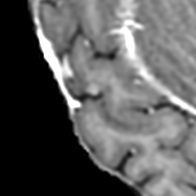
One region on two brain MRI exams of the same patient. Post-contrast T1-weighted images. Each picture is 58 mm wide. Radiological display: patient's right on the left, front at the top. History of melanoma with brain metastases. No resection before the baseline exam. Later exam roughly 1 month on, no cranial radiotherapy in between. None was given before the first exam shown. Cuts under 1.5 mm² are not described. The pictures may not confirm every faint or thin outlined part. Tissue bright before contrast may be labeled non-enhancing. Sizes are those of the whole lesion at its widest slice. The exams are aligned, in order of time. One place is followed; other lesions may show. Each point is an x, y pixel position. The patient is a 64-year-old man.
First exam: 5 × 4 mm, 0.04 mL, faint, (93, 89).
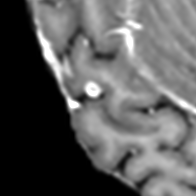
Second exam: 6 × 5 mm, 0.08 mL, (90, 86).
{"lesion": "metastasis near the tentorium on the right", "second exam": "measures 6 mm, previously 5 mm (volume 0.04 to 0.08 mL)"}